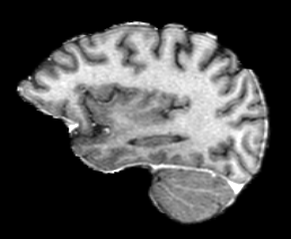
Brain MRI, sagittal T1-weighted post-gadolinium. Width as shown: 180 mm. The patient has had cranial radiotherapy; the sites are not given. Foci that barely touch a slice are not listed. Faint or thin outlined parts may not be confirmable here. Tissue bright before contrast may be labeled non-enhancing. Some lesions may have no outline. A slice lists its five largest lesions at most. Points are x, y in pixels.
{"lesions on this slice": 2, "lesion 1": "metastasis near the tentorium on the left, 34 × 3 mm; (163, 166)", "lesion 2": "thin, surface-based enhancing metastasis over the left cerebellar hemisphere, 8 × 4 mm; (232, 200)"}